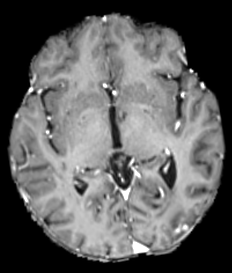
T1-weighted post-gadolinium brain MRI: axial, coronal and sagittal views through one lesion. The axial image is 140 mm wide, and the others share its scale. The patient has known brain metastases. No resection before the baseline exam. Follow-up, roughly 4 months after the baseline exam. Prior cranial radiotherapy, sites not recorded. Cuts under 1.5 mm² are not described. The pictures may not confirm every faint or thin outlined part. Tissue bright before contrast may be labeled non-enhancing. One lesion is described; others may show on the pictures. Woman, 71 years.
Axial: 22 mm from end to end in two parts.
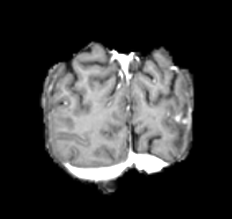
Coronal: 16 mm long and up to 6 mm thick.
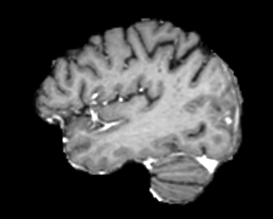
Sagittal: 16 mm long and up to 5 mm thick.
{"lesion": "sheet-like enhancing lesion over the left parieto-occipital region", "size": "22 mm in the axial plane and 16 mm in height, 0.59 mL", "non-enhancing core": "14%"}